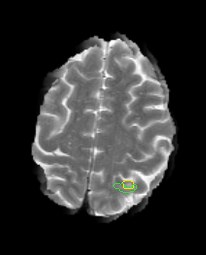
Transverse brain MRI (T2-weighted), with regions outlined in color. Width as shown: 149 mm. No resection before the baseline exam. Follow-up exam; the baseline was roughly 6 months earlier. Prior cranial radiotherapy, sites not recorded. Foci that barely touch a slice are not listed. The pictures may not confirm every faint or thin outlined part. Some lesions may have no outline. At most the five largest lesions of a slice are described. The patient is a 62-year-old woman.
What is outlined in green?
Edema, covering 0.5 cm² of this slice.
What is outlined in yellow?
A metastasis in the left parietal lobe measures 8 × 7 mm.